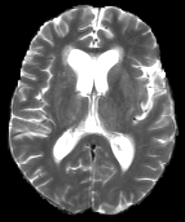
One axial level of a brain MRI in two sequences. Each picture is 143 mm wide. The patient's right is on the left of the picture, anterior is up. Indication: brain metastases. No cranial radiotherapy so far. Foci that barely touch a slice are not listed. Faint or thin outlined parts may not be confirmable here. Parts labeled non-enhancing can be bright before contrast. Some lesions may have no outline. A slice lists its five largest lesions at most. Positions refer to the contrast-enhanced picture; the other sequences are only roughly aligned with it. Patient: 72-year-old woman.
T2-weighted image.
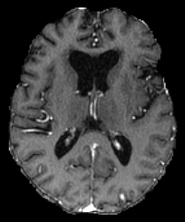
Contrast-enhanced T1-weighted image.
- A metastasis, 8 × 4 mm, lies in the left parieto-occipital region.